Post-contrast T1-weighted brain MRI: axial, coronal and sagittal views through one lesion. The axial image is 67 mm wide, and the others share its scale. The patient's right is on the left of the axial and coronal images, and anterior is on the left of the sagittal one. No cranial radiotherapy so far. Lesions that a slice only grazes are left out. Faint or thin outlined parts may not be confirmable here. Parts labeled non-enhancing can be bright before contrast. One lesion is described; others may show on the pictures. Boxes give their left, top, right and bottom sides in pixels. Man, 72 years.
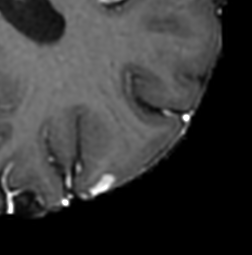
Axial: 8 × 4 mm, box left=89, top=174, right=116, bottom=198.
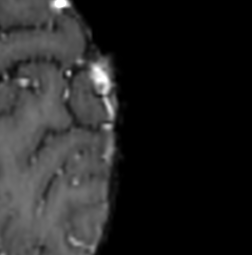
Coronal: 7 × 6 mm, box left=89, top=63, right=111, bottom=87.
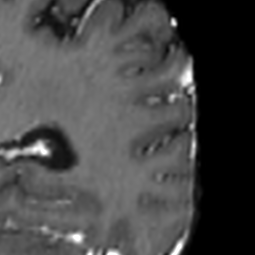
Sagittal: 8 × 5 mm, box left=174, top=63, right=193, bottom=89.
{"lesion": "metastasis in the left parieto-occipital region", "size": "8 × 4 mm axial, 7 mm high, 0.09 mL"}